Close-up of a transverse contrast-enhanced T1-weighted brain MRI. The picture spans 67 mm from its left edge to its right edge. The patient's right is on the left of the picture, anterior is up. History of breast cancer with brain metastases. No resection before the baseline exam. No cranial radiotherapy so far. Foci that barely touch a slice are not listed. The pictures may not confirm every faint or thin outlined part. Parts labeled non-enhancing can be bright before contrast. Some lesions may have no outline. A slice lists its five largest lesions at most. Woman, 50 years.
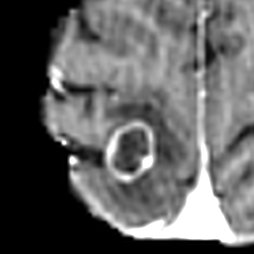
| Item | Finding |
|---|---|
| Lesion 1 | centrally non-enhancing metastasis in the right frontoparietal region, 18 × 15 mm, rim-enhancing |